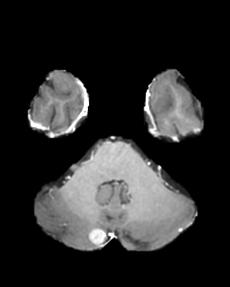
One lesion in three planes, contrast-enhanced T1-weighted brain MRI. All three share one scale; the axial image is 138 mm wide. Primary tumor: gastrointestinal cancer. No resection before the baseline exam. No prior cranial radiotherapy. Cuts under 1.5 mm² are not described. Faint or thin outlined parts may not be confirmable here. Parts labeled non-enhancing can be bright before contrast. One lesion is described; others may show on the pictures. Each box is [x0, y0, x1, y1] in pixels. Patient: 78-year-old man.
Axial: 12 × 11 mm, box [89, 228, 108, 246].
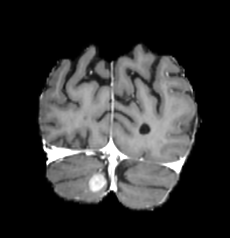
Coronal: 13 × 11 mm, box [89, 174, 108, 193].
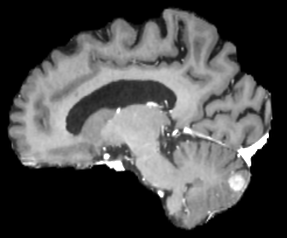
Sagittal: 12 × 12 mm, box [228, 174, 246, 193].
- There is a metastasis in the right cerebellar hemisphere.
- Overall size: 12 × 11 mm axially, 11 mm craniocaudally; volume 0.69 mL.